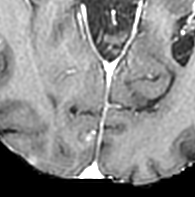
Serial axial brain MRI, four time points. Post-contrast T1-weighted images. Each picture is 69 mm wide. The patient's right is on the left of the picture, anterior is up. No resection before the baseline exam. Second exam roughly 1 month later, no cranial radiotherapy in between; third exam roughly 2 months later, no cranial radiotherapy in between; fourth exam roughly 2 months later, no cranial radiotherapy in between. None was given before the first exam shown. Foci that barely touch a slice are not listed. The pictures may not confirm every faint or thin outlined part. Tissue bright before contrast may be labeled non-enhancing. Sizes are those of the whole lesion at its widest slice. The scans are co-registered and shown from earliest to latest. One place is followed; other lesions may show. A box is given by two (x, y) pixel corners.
First exam: 3 mm, 0.02 mL, box (85, 133)-(92, 141).
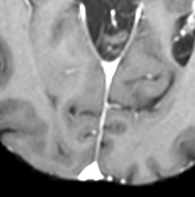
Second exam: no lesion outlined at this place.
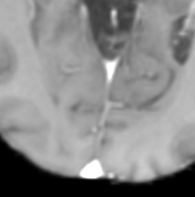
Third exam: no lesion outlined at this place.
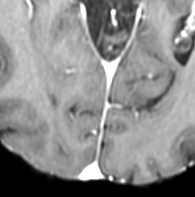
Fourth exam: no lesion outlined at this place.
- Target: a lesion in the right occipital lobe.
- On the second exam, it has no outline now; it measured 3 mm.
- On the third exam, it still has no outline.
- On the fourth exam, it still has no outline.